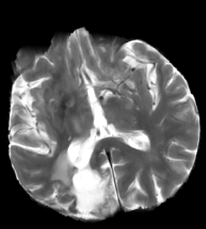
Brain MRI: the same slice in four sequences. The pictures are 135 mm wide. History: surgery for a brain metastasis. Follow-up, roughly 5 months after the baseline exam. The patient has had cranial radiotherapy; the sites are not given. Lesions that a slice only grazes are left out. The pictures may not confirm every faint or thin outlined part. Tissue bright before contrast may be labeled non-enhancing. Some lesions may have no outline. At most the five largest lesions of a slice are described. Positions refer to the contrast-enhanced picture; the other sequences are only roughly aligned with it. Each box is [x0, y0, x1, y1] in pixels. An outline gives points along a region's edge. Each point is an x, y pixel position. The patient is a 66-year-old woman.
T2-weighted image.
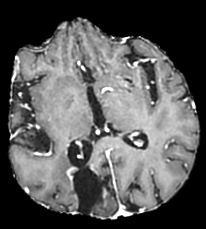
Contrast-enhanced T1-weighted image.
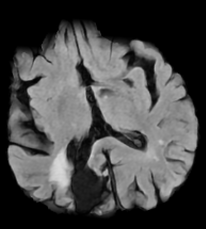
FLAIR image.
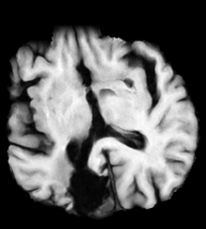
Pre-contrast T1-weighted image.
- There is a surgical cavity in the right parieto-occipital region, 34 × 26 mm on this slice. T2/FLAIR-bright signal of 28 × 15 mm, edema or treatment change, borders it. Position: box [69, 165, 108, 216].
- Enhancing tissue at the cavity margin, 21 × 10 mm in two parts, lies in the right parietal lobe. The bright signal around the cavity reaches it. Location in the picture: parts at box [65, 166, 76, 181] and outline 91,164 94,164 94,169 96,170 97,173 92,171 92,170 89,166.
- There is enhancement along the surgical cavity in the right parieto-occipital region, measuring 7 × 6 mm. There is no edema around it at this level. In the picture: box [102, 189, 109, 199].